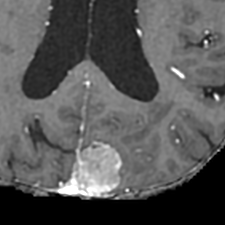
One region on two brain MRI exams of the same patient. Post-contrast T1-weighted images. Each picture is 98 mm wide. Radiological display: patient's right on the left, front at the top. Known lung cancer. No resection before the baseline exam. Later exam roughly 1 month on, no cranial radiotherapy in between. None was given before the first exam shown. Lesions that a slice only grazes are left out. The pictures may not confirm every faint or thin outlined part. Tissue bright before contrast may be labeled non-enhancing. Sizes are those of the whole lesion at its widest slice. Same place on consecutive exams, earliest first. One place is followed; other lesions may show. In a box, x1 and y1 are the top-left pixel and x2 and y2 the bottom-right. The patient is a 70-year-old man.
First exam: 26 × 21 mm, 7.1 mL, box x1=75 y1=142 x2=123 y2=198.
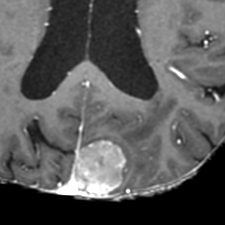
Second exam: 27 × 24 mm, 9.0 mL, box x1=73 y1=140 x2=127 y2=198.
A metastasis in the left parieto-occipital region is followed. On the second exam, it measures 27 mm, previously 26 mm (volume 7.1 to 9.0 mL).